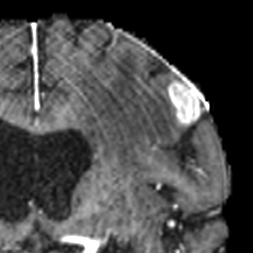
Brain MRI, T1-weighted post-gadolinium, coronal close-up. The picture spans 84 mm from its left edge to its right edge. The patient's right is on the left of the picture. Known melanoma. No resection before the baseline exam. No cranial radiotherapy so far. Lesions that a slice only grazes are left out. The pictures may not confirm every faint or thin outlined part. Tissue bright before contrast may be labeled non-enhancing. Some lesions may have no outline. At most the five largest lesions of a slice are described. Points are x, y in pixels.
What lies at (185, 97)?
A plaque-like enhancing deposit, 42 mm from end to end in two parts, lies over the left frontal region.